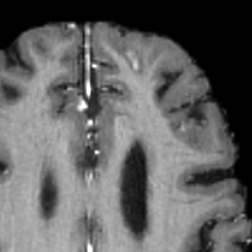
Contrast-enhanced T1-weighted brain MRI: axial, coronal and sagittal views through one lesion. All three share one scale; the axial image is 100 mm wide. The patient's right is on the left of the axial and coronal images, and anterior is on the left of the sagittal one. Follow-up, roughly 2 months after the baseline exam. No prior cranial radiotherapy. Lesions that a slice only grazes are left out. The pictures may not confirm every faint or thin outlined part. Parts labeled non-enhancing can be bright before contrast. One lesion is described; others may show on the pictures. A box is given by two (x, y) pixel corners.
Axial: 7 × 4 mm, box (77, 95)-(88, 113).
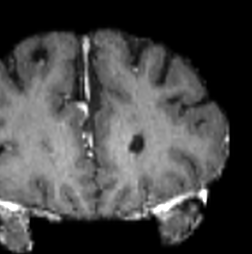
Coronal: 6 × 4 mm, box (75, 102)-(88, 111).
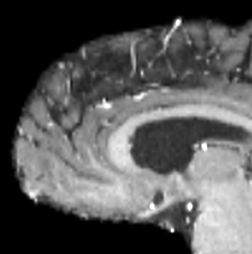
Sagittal: 7 × 4 mm, box (95, 102)-(113, 111).
Findings: There is an enhancing metastasis in the paramedian frontal region. Overall size: 7 × 4 mm axially, 4 mm craniocaudally; volume 0.04 mL.